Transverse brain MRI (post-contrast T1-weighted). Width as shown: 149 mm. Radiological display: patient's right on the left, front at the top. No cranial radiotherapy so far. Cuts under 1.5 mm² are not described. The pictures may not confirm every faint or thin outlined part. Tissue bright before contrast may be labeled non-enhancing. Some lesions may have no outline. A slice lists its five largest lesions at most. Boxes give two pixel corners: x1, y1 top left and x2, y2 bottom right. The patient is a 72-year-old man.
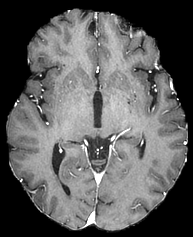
There is a lesion in the left occipital lobe, measuring 8 × 6 mm. It has a part labeled non-enhancing. Location in the picture: box x1=112 y1=216 x2=122 y2=223.